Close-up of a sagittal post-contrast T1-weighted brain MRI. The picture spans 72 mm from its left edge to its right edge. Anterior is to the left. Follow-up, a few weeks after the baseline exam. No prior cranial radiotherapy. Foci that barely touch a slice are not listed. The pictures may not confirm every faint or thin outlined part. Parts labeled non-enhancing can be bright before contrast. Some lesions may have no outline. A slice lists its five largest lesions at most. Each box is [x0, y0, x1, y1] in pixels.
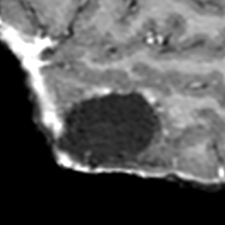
There is a surgical cavity in the left temporal lobe, 32 × 24 mm on this slice. Position: box [63, 89, 155, 162]. Enhancing tissue at the cavity margin, 3 mm, lies in the left cerebral hemisphere. Location in the picture: box [99, 89, 108, 94]. In the left temporal lobe there is enhancement along the surgical cavity, 3 mm. Position: box [145, 94, 152, 100].